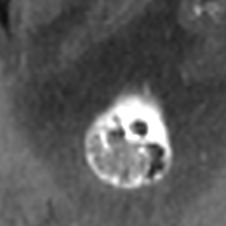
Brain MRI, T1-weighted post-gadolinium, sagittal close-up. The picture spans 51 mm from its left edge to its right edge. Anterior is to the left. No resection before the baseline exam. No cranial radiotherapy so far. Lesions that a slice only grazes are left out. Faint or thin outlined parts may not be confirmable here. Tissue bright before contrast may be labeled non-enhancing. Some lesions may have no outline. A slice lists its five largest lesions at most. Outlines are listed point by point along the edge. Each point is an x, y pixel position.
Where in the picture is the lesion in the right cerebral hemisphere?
Outline 130,92 147,92 162,107 176,159 161,185 121,194 86,166 85,135 103,107.
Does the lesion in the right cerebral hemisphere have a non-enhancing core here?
Yes, a non-enhancing core is outlined in it.